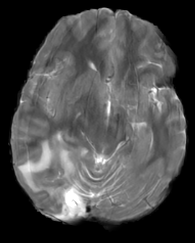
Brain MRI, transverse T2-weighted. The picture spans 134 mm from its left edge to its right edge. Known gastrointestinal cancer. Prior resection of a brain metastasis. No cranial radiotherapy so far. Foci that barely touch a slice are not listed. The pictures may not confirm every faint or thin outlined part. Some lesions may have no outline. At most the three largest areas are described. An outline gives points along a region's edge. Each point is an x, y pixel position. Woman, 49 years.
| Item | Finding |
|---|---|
| Edema 1 | 54 × 50 mm near the tentorium on the right; outline 56,134 67,145 88,147 91,155 79,160 72,184 61,196 60,210 51,212 44,203 47,194 32,193 19,180 16,168 36,154 42,140, with a gap at outline 54,166 58,166 61,170 61,178 63,180 63,185 59,185 57,183 51,183 44,176 50,168 52,168 |